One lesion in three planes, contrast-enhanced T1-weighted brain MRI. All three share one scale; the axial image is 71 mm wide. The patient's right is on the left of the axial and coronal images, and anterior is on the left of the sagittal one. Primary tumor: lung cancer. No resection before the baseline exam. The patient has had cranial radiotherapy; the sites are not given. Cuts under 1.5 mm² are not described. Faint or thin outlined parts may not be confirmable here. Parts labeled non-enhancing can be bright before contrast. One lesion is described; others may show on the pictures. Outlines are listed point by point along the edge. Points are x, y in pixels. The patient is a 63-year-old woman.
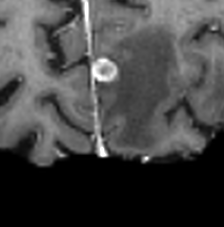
Axial: 10 × 9 mm, outline 102,55 117,62 119,81 105,84 90,76 90,67.
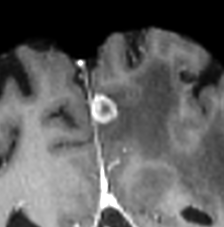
Coronal: 11 × 9 mm, outline 96,92 108,95 117,105 118,116 107,126 90,116 90,102 94,100.
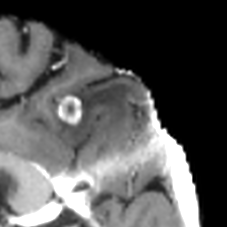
Sagittal: 11 × 10 mm, outline 66,95 81,97 82,100 84,113 77,127 69,126 55,114 61,98.
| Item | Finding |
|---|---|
| Lesion | enhancing metastasis in the left parietal lobe |
| Size | 10 × 9 mm axial, 11 mm high, 0.35 mL |
| Non-enhancing core | 12% |